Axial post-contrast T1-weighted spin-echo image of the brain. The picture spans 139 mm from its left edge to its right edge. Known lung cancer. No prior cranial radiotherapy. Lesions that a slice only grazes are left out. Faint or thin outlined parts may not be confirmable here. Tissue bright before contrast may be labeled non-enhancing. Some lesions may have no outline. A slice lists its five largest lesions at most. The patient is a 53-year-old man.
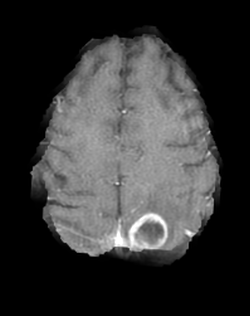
A ring-enhancing metastasis in the left frontoparietal region measures 23 × 21 mm. A rim of enhancement surrounds a non-enhancing core.